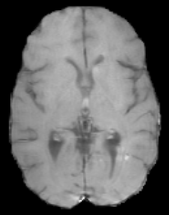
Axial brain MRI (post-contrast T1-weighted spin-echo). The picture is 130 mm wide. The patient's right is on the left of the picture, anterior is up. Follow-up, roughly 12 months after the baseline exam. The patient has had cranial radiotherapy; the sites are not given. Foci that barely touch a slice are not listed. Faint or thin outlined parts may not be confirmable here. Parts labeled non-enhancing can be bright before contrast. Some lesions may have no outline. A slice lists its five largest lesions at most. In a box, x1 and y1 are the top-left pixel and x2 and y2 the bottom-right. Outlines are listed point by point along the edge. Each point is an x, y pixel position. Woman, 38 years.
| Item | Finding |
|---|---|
| Outlined lesions | 3 |
| Lesion 1 | lesion in the left cerebral hemisphere, 7 × 5 mm, with a part labeled non-enhancing; outline 93,66 97,67 98,68 98,71 97,71 95,74 91,74 91,68 |
| Lesion 2 | metastasis in the left cerebral hemisphere, 10 × 6 mm in two parts, with a part labeled non-enhancing; parts at outline 117,155 121,155 122,157 121,161 117,161 116,159 and outline 126,155 129,156 129,160 125,160 |
| Lesion 3 | metastasis in the left cerebral hemisphere, 5 mm, faint; box x1=117 y1=146 x2=121 y2=151 |